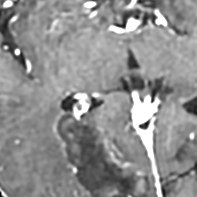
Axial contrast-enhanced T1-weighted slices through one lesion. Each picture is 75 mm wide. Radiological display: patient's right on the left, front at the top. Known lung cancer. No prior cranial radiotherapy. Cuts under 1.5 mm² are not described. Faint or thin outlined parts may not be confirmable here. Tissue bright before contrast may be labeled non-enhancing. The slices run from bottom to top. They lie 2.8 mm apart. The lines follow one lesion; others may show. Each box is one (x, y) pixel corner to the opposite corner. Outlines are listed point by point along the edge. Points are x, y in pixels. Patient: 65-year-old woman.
Slice 1: the lesion has no outline here.
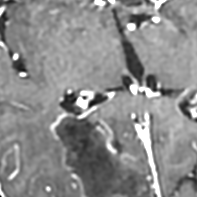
Slice 2: 10 mm long and up to 3 mm thick, outline 99,119 106,121 107,124 115,132 115,142 110,139 106,130 97,122.
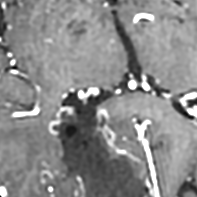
Slice 3: 13 mm long and up to 5 mm thick, outline 100,108 106,108 109,113 110,125 115,130 117,139 109,135 104,129 103,121 100,123 97,122 97,111.
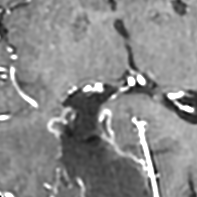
Slice 4: 12 mm long and up to 3 mm thick, outline 104,109 108,109 113,112 110,125 115,130 115,138 108,133 108,129 106,126 107,117 106,116 100,122 98,120 101,111.
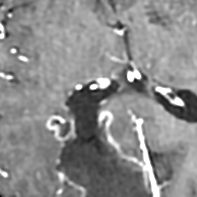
Slice 5: 8 × 7 mm, outline 102,111 110,111 115,115 109,130 104,129 106,117 102,122 98,121 98,115.
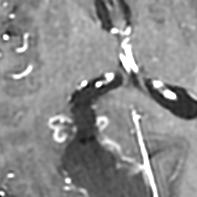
Slice 6: 7 × 7 mm, outline 97,115 104,115 110,120 110,125 100,132 93,124.
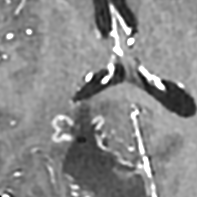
Slice 7: 10 × 6 mm in two parts, parts at outline 97,115 104,117 106,121 106,125 99,130 91,123 92,118 and outline 103,131 107,131 105,139 100,136.
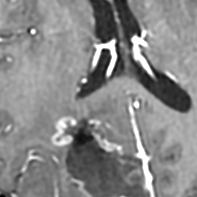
Slice 8: 17 × 4 mm in two parts, parts at outline 92,120 99,120 100,126 95,128 90,122 and outline 103,139 108,139 111,143 121,145 123,152 120,154 115,148 110,148.
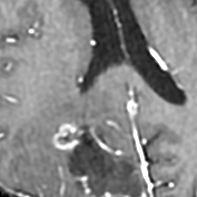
Slice 9: 3 mm, box (116, 150) to (122, 157).
- The images show enhancing tissue at the cavity margin in the right cerebral hemisphere.
- It extends over 17 mm in the axial plane and 21 mm in height; volume 0.50 mL.